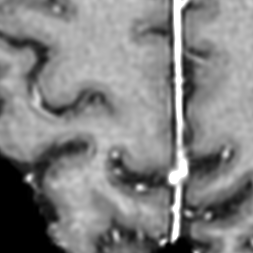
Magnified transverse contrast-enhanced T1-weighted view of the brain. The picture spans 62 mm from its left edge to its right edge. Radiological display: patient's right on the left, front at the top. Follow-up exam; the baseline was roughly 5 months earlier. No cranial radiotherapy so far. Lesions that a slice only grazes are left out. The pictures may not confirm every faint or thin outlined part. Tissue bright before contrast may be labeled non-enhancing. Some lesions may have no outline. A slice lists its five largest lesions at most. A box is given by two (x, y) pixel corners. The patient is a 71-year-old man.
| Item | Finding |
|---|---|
| Lesion 1 | enhancing lesion in the right parietal lobe, 2 mm; box (51, 182)-(59, 191) |